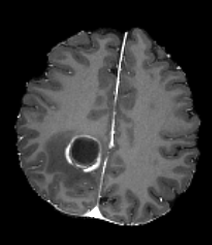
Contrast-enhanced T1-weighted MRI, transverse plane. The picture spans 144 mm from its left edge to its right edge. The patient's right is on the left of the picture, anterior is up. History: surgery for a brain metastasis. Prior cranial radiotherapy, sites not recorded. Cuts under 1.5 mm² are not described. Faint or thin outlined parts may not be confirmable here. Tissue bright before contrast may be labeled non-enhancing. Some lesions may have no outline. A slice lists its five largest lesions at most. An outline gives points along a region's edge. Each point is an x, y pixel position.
A resection cavity of 21 × 20 mm lies in the right cerebral hemisphere. Position: outline (85, 137) (94, 139) (98, 144) (97, 159) (87, 166) (73, 162) (69, 156) (73, 142) (77, 138). In the right cerebral hemisphere there is enhancing tissue at the cavity margin, 28 mm long and up to 6 mm thick. Position: outline (77, 134) (90, 134) (100, 139) (101, 163) (92, 172) (83, 172) (65, 158) (66, 146), with a gap at outline (85, 137) (93, 139) (98, 145) (97, 159) (87, 166) (74, 162) (69, 156) (73, 142) (77, 138).